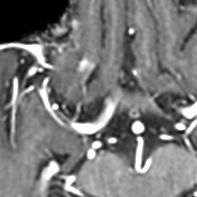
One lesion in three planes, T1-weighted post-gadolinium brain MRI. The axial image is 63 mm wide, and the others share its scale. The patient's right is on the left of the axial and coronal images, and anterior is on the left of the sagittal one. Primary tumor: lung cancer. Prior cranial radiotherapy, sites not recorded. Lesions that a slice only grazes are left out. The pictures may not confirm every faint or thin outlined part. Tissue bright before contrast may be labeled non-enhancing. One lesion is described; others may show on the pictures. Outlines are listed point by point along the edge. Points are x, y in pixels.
Axial: 6 × 5 mm, outline 84,59 94,64 92,72 87,70 85,72 77,72 79,64.
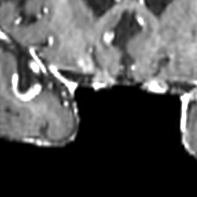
Coronal: 6 × 5 mm, outline 79,59 82,59 86,64 87,63 87,59 92,61 94,64 94,70 92,72 83,73 83,68 77,65.
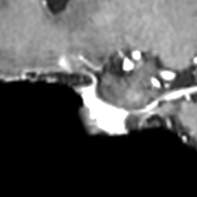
Sagittal: 7 × 4 mm, outline 61,53 68,56 72,74 59,67 58,60.
{"lesion": "enhancing nodule in the right frontal lobe", "size": "6 × 5 mm axial, 6 mm high, 0.06 mL"}